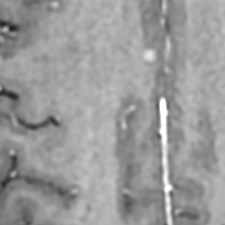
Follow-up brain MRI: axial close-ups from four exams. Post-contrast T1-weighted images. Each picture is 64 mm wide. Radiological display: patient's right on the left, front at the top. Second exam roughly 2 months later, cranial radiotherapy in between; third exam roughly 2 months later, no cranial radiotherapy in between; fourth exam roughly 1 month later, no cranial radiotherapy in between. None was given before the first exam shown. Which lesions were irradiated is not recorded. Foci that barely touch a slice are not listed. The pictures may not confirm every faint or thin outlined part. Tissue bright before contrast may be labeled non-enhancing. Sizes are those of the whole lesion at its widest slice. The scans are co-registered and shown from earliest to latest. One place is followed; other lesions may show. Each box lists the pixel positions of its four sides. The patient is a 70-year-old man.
First exam: 5 mm, 0.02 mL, box left=145, top=50, right=155, bottom=61.
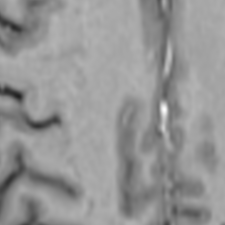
Second exam: 3 mm, 0.007 mL, faint, box left=147, top=51, right=155, bottom=61.
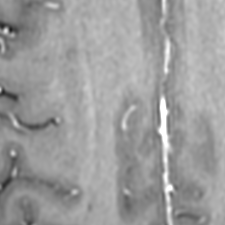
Third exam: no lesion outlined at this place.
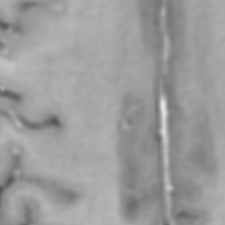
Fourth exam: no lesion outlined at this place.
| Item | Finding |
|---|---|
| Lesion | lesion near the midline |
| Second exam | measures 3 mm, previously 5 mm (volume 0.02 to 0.007 mL) |
| Third exam | is no longer outlined (previously 3 mm) |
| Fourth exam | still has no outline |